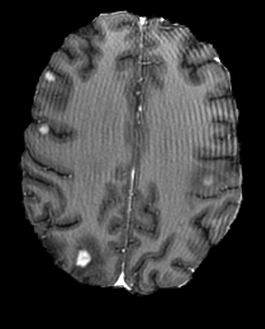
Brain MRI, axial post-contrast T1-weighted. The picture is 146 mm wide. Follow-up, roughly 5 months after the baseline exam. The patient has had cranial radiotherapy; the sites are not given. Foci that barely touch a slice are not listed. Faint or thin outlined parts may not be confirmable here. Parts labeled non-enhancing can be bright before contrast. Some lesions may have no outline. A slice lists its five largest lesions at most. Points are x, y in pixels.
Four metastases lie at this level. In the right frontal lobe there is an enhancing metastasis, 6 × 6 mm. Location in the picture: (44, 129). An enhancing lesion in the right frontal lobe measures 6 × 5 mm. In the picture: (49, 76). In the right parietal lobe there is an enhancing metastasis, 11 × 8 mm. Position: (83, 259). An enhancing lesion in the left frontoparietal region measures 6 × 5 mm. In the picture: (208, 181).